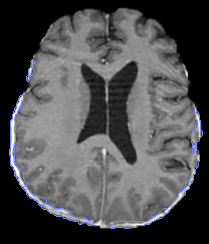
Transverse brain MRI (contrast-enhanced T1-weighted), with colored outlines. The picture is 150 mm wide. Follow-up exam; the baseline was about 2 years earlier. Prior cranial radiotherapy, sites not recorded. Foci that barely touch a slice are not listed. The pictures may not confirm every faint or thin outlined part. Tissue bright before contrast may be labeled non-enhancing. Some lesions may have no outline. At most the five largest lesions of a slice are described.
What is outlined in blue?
A thin, surface-based enhancing metastasis, 147 mm from end to end in four parts, lies on both sides of the midline.